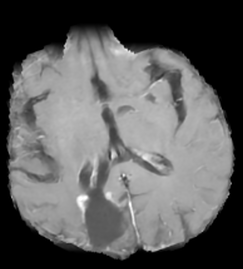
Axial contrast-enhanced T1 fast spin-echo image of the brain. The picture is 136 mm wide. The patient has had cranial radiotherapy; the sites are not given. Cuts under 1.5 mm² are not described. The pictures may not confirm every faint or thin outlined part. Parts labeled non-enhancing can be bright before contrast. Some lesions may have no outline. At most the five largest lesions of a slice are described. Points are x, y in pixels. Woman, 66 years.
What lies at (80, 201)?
In the right parietal lobe there is enhancing tissue at the cavity margin, 21 × 9 mm in two parts.